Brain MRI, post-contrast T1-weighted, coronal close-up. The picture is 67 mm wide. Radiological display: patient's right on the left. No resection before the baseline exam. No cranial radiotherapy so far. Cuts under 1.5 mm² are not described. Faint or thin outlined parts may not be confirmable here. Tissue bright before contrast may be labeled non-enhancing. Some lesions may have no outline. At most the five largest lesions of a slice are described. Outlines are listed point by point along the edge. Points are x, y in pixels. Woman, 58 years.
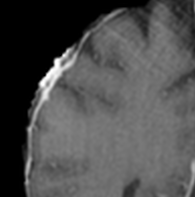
Findings: A plaque-like enhancing deposit, 18 mm long and up to 4 mm thick, lies over the right parietal region. Location in the picture: outline (67, 48) (71, 48) (68, 58) (60, 64) (62, 67) (67, 67) (63, 69) (51, 89) (40, 89) (40, 81) (54, 66) (54, 59) (60, 57).
Impression: Plaque-like enhancing deposit over the right parietal region.